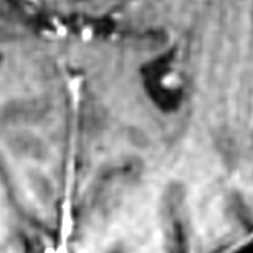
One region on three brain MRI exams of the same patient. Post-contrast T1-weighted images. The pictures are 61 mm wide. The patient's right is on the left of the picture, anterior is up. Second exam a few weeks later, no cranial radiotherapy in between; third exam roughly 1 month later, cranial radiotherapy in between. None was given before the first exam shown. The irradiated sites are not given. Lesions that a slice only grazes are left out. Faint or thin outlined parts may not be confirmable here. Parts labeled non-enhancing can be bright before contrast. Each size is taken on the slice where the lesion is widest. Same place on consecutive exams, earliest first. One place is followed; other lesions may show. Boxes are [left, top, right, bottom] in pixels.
First exam: 3 mm, 0.01 mL, faint, box [184, 138, 193, 150].
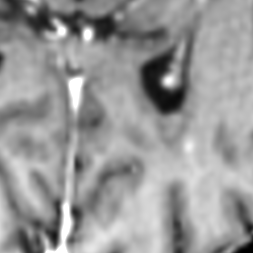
Second exam: 5 mm, 0.02 mL, faint, box [181, 138, 193, 155].
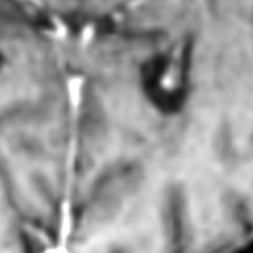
Third exam: no lesion outlined at this place.
A metastasis in the left parietal lobe is followed. On the second exam, it measures 5 mm against 3 mm before (volume 0.01 to 0.02 mL). On the third exam, it has no outline now; it measured 5 mm.